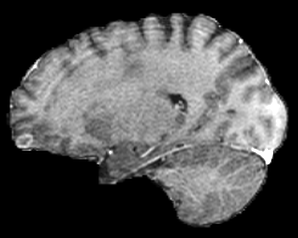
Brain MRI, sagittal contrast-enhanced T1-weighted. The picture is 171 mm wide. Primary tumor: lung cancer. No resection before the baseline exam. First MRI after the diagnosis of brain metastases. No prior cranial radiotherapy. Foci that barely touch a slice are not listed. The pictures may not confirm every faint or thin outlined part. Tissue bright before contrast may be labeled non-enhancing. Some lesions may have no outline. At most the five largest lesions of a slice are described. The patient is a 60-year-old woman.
In the right frontal lobe there is an enhancing lesion, 11 × 9 mm. Its center does not enhance.